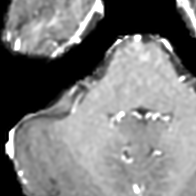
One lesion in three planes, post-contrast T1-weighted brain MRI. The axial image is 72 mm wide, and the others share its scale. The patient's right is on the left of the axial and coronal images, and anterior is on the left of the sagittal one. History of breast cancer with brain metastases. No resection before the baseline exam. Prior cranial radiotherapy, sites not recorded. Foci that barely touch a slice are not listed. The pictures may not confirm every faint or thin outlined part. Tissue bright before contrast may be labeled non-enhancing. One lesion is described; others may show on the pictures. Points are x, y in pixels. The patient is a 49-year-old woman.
Axial: 6 × 4 mm, faint, (145, 57).
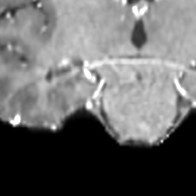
Coronal: 6 × 3 mm, faint, (144, 128).
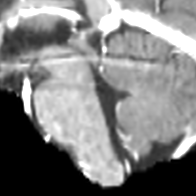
Sagittal: 5 mm, faint, (58, 130).
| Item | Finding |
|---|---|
| Lesion | enhancing lesion in the brainstem |
| Size | 6 × 4 mm axial, 4 mm high, 0.03 mL |